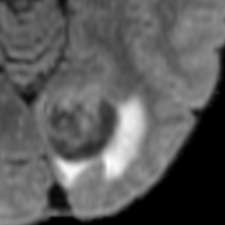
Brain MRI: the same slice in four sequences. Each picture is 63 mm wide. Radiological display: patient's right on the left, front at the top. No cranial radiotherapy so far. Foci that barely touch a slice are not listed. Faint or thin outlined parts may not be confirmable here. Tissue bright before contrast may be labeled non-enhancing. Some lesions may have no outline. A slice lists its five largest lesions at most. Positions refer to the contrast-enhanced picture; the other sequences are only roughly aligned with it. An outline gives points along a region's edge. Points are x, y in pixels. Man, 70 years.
FLAIR image.
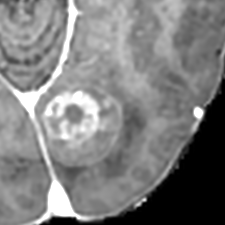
Post-contrast T1-weighted image.
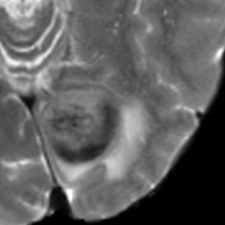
T2-weighted image.
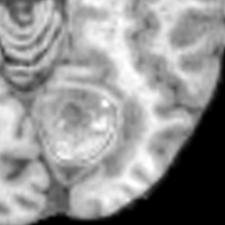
Unenhanced T1-weighted image.
- In the left cerebral hemisphere there is an enhancing mass, 25 × 23 mm. It is partly non-enhancing. T2/FLAIR-bright signal of 32 × 18 mm, in keeping with edema, is outlined beside it. Position: outline (73, 84) (101, 84) (125, 115) (106, 157) (90, 168) (81, 162) (97, 155) (72, 159) (70, 168) (55, 159) (41, 121) (49, 98).